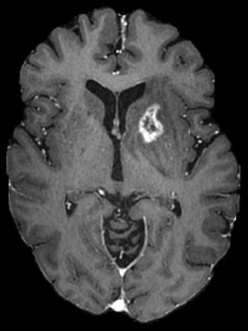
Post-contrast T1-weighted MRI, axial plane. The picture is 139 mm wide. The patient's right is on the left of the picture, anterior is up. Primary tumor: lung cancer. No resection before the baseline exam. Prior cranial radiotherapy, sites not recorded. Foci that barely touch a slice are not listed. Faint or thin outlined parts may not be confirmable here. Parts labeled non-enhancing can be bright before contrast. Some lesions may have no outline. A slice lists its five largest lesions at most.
{"lesion 1": "metastasis in the left deep gray matter, 24 × 15 mm, non-enhancing center"}